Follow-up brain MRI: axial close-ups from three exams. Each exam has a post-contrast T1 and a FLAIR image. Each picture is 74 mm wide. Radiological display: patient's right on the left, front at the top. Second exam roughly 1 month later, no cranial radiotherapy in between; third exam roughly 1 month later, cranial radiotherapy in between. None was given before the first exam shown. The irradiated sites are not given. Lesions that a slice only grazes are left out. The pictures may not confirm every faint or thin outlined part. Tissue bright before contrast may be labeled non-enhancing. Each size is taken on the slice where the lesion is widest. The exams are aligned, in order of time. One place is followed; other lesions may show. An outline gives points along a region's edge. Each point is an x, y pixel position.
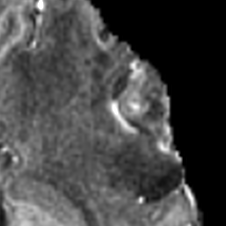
First exam: 16 × 10 mm, 0.57 mL, outline 108,101 117,101 121,117 132,127 140,130 134,140 121,133 120,124 117,121 108,118 106,107.
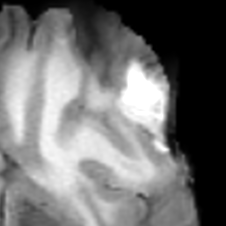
First exam, FLAIR: edema 68 × 51 mm at this level.
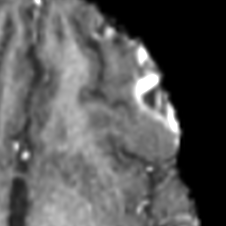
Second exam: 23 × 10 mm, 0.71 mL, outline 135,69 140,76 147,69 159,75 159,81 150,91 145,92 144,97 153,110 158,106 161,114 171,119 167,124 147,116 138,106 134,106 131,96 131,84 137,81 131,72.
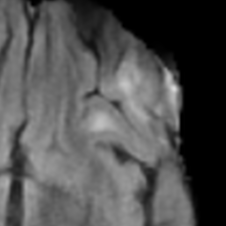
Second exam, FLAIR: edema 22 × 12 mm at this level.
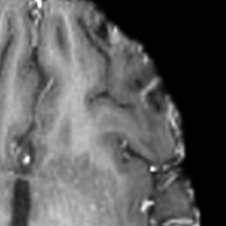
Third exam: 11 × 4 mm, 0.11 mL, outline 153,78 158,78 159,82 157,86 154,87 150,93 144,97 144,99 148,102 148,107 145,108 142,103 142,89 147,86.
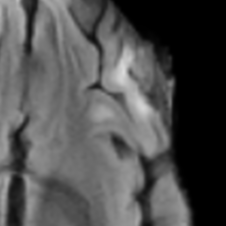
Third exam, FLAIR: edema 36 × 17 mm at this level.
- Enhancement along the surgical cavity in the left frontal lobe is followed.
- On the second exam, it measures 23 mm, previously 16 mm (volume 0.57 to 0.71 mL).
- On the third exam, it is smaller: 11 mm, previously 23 mm (volume 0.71 to 0.11 mL).